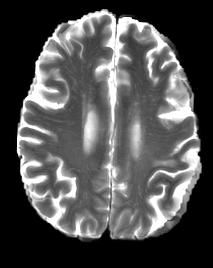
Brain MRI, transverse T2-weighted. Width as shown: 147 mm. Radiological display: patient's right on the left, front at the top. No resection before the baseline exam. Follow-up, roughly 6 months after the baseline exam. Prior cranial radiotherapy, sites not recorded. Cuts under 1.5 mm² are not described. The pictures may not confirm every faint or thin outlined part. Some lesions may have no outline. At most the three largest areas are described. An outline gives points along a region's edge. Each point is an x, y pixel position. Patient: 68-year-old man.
An area of bright signal 18 × 9 mm across, edema or treatment change, touches no outlined lesion on this slice. Extent of the bright signal: outline (165, 157) (176, 158) (178, 160) (178, 165) (176, 167) (156, 167) (152, 165) (152, 160) (154, 158) (164, 158).